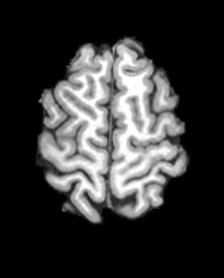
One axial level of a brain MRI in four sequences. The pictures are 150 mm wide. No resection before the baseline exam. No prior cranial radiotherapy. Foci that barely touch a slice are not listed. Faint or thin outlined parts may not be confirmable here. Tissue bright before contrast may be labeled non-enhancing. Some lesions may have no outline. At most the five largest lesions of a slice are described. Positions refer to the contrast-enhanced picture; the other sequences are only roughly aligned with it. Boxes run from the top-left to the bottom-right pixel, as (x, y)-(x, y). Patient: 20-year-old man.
Pre-contrast T1-weighted image.
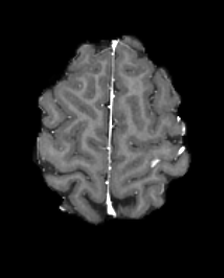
Contrast-enhanced T1-weighted image.
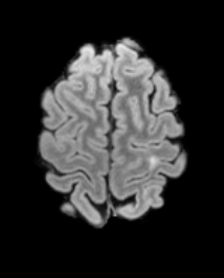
FLAIR image.
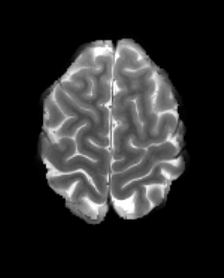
T2-weighted image.
- There is an enhancing lesion in the left frontoparietal region, measuring 8 × 5 mm. Edema of 8 × 5 mm is outlined next to it on this slice. Position: box (150, 158)-(161, 168).